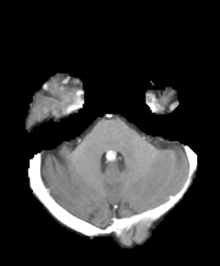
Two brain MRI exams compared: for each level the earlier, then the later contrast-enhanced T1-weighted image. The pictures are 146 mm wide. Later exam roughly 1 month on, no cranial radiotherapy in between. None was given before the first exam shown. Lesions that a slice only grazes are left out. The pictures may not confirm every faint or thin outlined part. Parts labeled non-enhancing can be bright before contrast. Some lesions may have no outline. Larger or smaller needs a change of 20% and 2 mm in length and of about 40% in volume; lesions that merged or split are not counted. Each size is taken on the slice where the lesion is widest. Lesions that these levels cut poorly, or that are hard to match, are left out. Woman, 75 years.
Level 1, earlier: lesion near the midline, 9 mm.
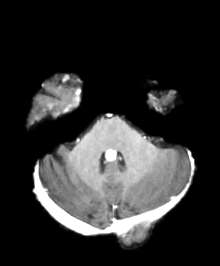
Level 1, later: the lesion near the midline measures 10 mm against 9 mm before (volume 0.27 to 0.32 mL).
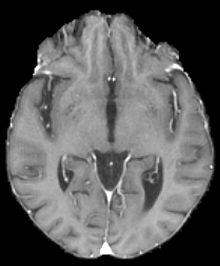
Level 2, earlier: no lesion outlined.
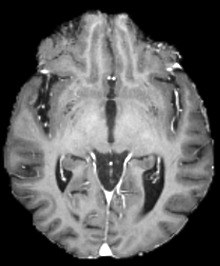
Level 2, later: the lesion in the right temporal lobe was not there before and measures 8 mm.
- Among the lesions described: one new.